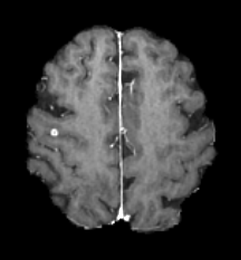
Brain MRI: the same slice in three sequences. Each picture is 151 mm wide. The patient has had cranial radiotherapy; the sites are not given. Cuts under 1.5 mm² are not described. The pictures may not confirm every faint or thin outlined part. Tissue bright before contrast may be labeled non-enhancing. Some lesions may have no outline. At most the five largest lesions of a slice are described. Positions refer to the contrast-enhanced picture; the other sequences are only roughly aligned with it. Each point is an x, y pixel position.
Contrast-enhanced T1-weighted image.
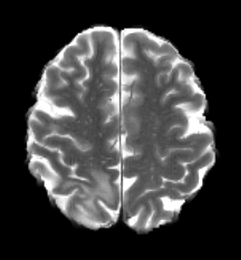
T2-weighted image.
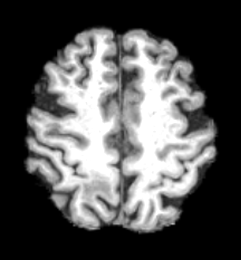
Pre-contrast T1-weighted image.
There is an enhancing lesion in the right frontal lobe, measuring 6 × 6 mm. Surrounding edema measures 9 × 8 mm on this slice. Position: (54, 132).